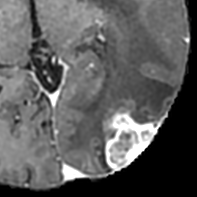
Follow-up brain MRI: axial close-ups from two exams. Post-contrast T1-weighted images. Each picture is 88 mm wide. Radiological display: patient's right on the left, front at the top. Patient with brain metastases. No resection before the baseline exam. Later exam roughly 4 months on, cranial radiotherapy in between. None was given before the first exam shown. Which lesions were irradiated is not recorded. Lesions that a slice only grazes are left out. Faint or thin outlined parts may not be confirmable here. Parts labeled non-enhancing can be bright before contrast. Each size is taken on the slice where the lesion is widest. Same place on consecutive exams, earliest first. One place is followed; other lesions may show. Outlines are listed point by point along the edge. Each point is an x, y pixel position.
First exam: 44 × 24 mm, 12 mL, parts at outline (123, 99) (133, 100) (135, 116) (142, 122) (153, 122) (156, 126) (162, 116) (168, 115) (149, 146) (129, 166) (111, 175) (103, 156) (102, 123) (110, 107) and outline (106, 174) (108, 174) (107, 177) (103, 177).
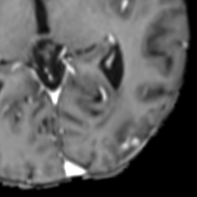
Second exam: 23 × 10 mm, 0.59 mL, parts at outline (127, 137) (137, 137) (142, 143) (144, 140) (148, 141) (144, 151) (137, 153) (130, 162) (121, 164) (133, 151) (132, 148) (130, 151) (118, 152) (118, 147) and outline (156, 127) (155, 134) (150, 137) (149, 132).
- A lesion in the left parieto-occipital region is followed.
- On the second exam, it decreased from 44 to 23 mm (volume 12 to 0.59 mL).